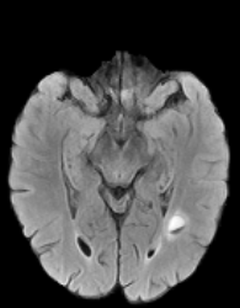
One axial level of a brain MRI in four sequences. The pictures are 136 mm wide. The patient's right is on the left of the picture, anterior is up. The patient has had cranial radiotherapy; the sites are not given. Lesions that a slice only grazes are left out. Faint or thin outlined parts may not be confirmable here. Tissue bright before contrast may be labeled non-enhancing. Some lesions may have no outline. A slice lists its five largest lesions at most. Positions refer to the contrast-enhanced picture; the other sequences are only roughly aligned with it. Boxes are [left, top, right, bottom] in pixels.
T2 FLAIR image.
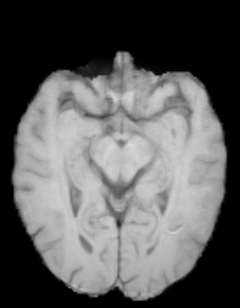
Pre-contrast T1-weighted image.
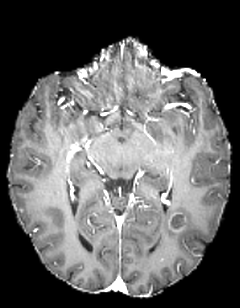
T1-weighted post-gadolinium image.
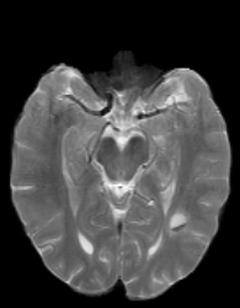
T2-weighted image.
- There is a metastasis in the right temporal lobe, measuring 4 mm. Location in the picture: box [18, 207, 23, 213].
- A lesion, 15 × 12 mm, lies in the left cerebral hemisphere. Edema of 15 × 7 mm is outlined next to it on this slice. In the picture: box [166, 210, 188, 234].